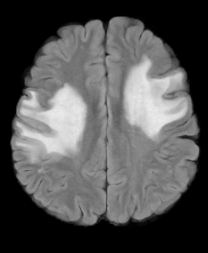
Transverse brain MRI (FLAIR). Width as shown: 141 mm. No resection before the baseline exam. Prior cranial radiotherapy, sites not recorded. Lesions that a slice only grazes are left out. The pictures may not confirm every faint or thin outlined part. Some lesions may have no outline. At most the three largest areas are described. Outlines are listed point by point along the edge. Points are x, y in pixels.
- An area of bright signal 58 × 50 mm across, edema or treatment change, touches no outlined lesion on this slice. Extent of the bright signal: outline (66, 84) (81, 95) (88, 108) (79, 149) (75, 154) (58, 159) (45, 156) (31, 162) (24, 150) (16, 146) (19, 137) (16, 122) (23, 120) (18, 112) (22, 101) (30, 98) (30, 92) (37, 92) (41, 106) (47, 109) (52, 96).
- Edema of 55 × 44 mm is seen at this level, with no outlined lesion in it. Extent of the bright signal: outline (145, 58) (152, 62) (148, 72) (151, 78) (182, 73) (182, 87) (166, 98) (168, 100) (185, 97) (188, 101) (187, 114) (169, 124) (156, 139) (132, 126) (124, 108) (127, 77).